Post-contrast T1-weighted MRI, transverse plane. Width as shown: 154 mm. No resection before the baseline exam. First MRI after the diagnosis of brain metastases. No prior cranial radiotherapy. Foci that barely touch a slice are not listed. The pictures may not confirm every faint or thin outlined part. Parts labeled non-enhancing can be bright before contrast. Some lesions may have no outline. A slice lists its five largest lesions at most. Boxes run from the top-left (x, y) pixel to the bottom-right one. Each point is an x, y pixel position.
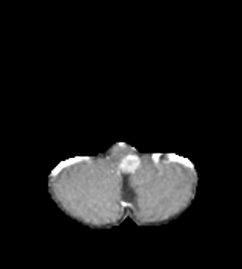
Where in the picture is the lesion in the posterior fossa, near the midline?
Box (118, 155) to (140, 173).
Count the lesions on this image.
One: 15 × 13 mm in the posterior fossa, near the midline.
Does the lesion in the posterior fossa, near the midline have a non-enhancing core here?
No non-enhancing core is outlined in it.